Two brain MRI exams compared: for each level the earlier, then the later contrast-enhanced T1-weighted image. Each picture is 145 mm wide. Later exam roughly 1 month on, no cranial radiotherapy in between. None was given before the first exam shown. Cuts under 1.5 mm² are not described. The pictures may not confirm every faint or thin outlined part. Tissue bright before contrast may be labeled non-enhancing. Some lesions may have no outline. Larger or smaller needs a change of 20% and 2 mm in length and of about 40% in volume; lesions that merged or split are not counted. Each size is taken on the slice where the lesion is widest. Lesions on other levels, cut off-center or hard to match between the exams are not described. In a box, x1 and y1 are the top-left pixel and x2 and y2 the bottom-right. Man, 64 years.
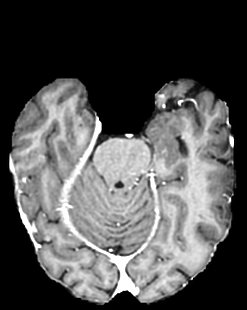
Level 1, earlier: lesion near the tentorium on the right, 5 mm, box x1=43 y1=236 x2=51 y2=242.
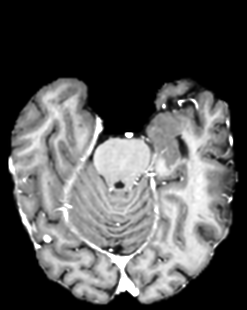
Level 1, later: the lesion near the tentorium on the right measures 6 mm against 5 mm before (volume 0.04 to 0.08 mL), box x1=42 y1=233 x2=52 y2=243.
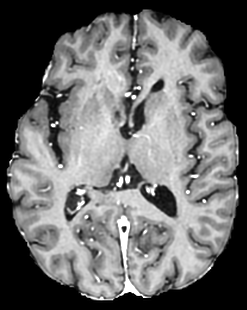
Level 2, earlier: no lesion outlined.
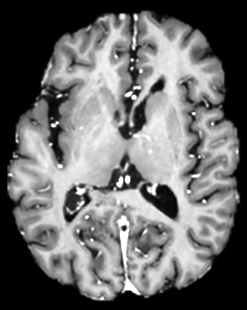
Level 2, later: the lesion at the surface of the right frontal lobe was not there before and measures 5 mm, box x1=118 y1=13 x2=126 y2=20.
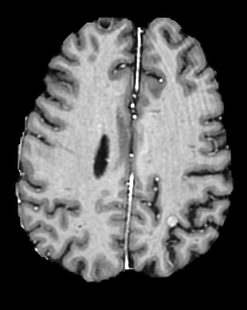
Level 3, earlier: lesion in the left parietal lobe, 7 mm, box x1=167 y1=217 x2=178 y2=228.
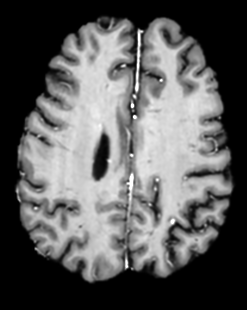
Level 3, later: the lesion in the left parietal lobe has shrunk from 7 to 4 mm (volume 0.13 to 0.03 mL), box x1=169 y1=218 x2=175 y2=224.
Among the lesions described: one smaller and one new.